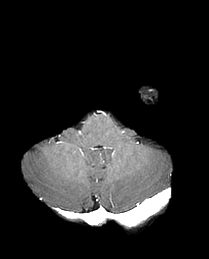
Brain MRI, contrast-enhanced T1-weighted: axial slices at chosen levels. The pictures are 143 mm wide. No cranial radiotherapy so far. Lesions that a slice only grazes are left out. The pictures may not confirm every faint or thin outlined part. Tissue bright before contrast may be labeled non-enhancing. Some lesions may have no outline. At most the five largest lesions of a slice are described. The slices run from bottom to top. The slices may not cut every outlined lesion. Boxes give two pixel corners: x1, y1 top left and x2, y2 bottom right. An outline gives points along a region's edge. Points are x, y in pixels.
Slice 1: No metastasis is outlined at this level.
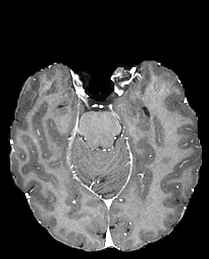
Slice 2: No lesion marked on this slice.
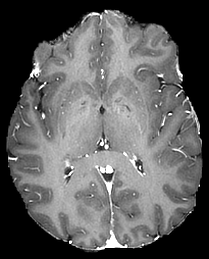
Slice 3: No lesion marked on this slice.
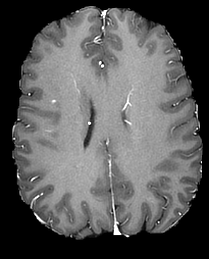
Slice 4: Enhancing lesion in the right frontal lobe, 5 mm.
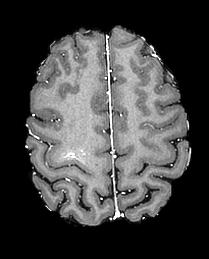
Slice 5: No lesion marked on this slice.
{"metastasis": "single, 5 mm in the right frontal lobe, 0.02 mL"}